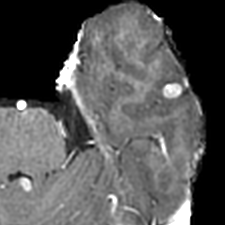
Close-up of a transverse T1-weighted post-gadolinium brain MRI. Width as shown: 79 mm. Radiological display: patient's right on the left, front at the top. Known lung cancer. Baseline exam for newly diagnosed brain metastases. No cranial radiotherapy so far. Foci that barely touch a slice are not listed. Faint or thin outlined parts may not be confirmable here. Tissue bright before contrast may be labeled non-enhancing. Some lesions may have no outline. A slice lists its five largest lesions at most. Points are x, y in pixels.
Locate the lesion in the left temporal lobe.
(172, 91).
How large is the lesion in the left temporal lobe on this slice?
About 8 × 6 mm.
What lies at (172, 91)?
In the left temporal lobe there is an enhancing metastasis, 8 × 6 mm.